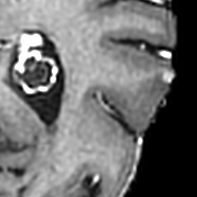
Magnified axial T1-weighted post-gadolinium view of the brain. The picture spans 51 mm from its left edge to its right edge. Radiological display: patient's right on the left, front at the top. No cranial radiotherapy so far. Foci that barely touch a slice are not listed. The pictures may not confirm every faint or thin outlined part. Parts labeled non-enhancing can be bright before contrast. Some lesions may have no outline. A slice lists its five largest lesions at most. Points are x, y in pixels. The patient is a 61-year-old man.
A metastasis, 4 mm, lies at the surface of the left temporal lobe. Position: (167, 77).